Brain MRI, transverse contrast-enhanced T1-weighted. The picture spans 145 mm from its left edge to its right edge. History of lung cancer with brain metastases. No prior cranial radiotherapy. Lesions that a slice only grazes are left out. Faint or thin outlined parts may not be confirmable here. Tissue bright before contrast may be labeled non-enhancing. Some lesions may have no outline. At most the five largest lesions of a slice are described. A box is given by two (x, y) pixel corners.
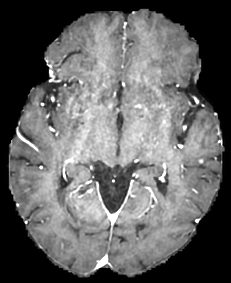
An enhancing nodule, 4 mm, lies in the left temporal lobe. In the picture: box (198, 158)-(204, 163).